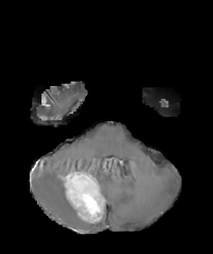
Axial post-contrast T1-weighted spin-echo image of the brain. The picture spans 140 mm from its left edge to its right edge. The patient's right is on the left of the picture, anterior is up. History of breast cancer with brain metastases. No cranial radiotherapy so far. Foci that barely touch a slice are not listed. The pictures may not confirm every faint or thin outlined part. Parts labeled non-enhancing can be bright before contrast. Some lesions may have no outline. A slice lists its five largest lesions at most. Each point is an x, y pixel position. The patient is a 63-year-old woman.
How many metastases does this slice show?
One: 42 × 27 mm in the right cerebellar hemisphere.
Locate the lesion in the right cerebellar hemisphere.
(84, 192).